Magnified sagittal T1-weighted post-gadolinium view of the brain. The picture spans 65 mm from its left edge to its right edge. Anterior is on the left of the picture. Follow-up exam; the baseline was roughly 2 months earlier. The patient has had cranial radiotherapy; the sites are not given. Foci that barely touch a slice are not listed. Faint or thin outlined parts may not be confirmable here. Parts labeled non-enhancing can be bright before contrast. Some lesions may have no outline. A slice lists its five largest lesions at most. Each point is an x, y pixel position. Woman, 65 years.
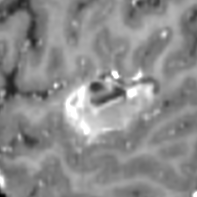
Postoperative cavity in the right temporoparietal region, 30 × 22 mm. Position: (102, 105).